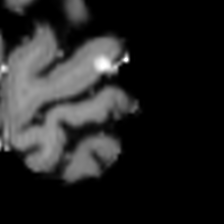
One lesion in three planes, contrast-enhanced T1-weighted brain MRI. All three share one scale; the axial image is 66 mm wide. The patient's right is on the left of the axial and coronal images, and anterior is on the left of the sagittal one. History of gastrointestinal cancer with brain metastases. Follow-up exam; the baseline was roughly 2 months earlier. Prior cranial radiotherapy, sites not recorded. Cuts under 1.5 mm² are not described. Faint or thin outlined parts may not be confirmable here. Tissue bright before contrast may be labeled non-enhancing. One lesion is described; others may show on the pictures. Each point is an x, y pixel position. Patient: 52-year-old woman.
Axial: 6 × 5 mm, (102, 63).
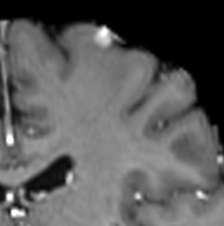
Coronal: 7 × 5 mm, (102, 37).
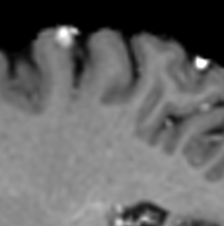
Sagittal: 7 × 6 mm, (63, 35).
Findings: The images show an enhancing nodule in the left frontoparietal region. Overall size: 6 × 5 mm axially, 7 mm craniocaudally; volume 0.09 mL.